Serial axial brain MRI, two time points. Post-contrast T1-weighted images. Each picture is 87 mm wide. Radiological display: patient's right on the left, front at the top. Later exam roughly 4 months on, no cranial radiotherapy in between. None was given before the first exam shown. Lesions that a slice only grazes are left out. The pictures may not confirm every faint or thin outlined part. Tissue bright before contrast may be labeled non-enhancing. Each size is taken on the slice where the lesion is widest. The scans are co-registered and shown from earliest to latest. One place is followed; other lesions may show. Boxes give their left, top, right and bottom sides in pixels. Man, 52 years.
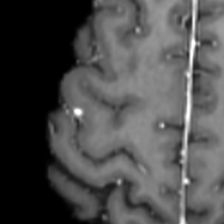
First exam: 5 × 4 mm, 0.09 mL, box left=73, top=108, right=85, bottom=117.
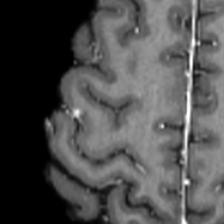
Second exam: 4 mm, 0.03 mL, box left=72, top=109, right=82, bottom=119.
- A lesion in the right frontal lobe is followed.
- On the second exam, it measures 4 mm, previously 5 mm (volume 0.09 to 0.03 mL).